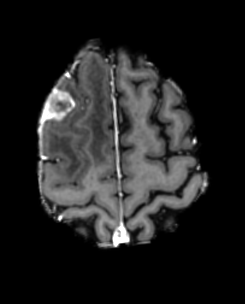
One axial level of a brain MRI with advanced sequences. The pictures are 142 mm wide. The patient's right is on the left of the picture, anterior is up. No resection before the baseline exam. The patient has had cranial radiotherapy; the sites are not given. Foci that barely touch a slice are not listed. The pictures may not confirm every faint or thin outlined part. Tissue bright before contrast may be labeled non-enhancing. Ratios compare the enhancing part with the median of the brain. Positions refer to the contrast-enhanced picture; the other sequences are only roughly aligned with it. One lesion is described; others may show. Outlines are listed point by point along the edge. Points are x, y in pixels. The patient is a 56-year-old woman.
T1-weighted post-gadolinium image.
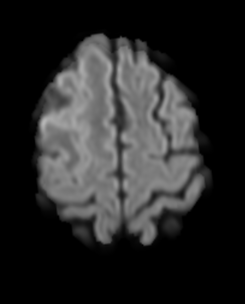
Diffusion-weighted image.
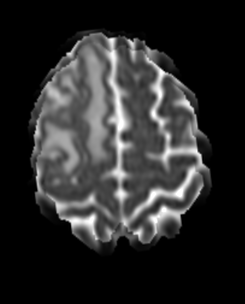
ADC map.
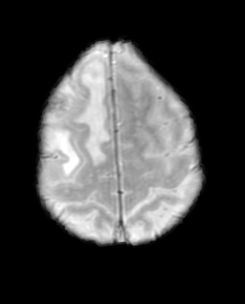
Susceptibility-weighted image.
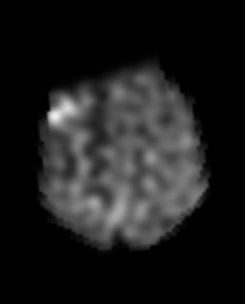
Arterial spin labeling perfusion image.
{"lesion": "metastasis in the right frontal lobe, 41 × 18 mm, non-enhancing center; outline 58,82 61,83 59,89 69,93 72,96 75,100 75,107 63,120 50,119 43,124 42,148 39,149 38,127 42,124 42,113 48,96 53,91 54,87", "ADC": "ratio 1.4", "perfusion": "ratio 1.6"}